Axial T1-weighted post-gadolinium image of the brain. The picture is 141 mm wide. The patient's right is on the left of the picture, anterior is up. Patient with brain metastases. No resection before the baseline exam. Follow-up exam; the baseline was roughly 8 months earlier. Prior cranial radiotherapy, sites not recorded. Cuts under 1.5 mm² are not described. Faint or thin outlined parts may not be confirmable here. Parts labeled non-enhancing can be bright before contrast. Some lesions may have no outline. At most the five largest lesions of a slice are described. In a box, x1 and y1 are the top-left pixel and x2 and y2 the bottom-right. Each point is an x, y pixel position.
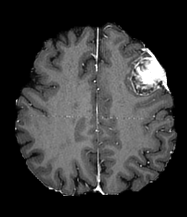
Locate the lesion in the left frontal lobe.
Box x1=127 y1=48 x2=169 y2=96.
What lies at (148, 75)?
An enhancing mass, 36 × 28 mm, lies in the left frontal lobe. It is partly non-enhancing.
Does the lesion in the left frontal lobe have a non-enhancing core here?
Yes, a non-enhancing core is outlined in it.